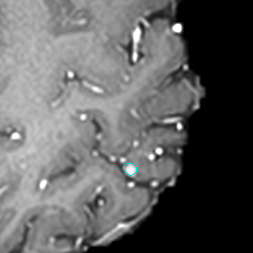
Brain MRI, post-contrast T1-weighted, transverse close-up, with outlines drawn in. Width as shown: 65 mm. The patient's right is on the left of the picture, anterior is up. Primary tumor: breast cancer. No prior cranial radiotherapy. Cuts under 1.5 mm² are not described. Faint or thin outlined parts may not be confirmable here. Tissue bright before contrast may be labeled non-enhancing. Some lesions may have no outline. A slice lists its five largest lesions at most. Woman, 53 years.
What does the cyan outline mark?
An enhancing lesion, 3 mm, lies in the left parietal lobe.